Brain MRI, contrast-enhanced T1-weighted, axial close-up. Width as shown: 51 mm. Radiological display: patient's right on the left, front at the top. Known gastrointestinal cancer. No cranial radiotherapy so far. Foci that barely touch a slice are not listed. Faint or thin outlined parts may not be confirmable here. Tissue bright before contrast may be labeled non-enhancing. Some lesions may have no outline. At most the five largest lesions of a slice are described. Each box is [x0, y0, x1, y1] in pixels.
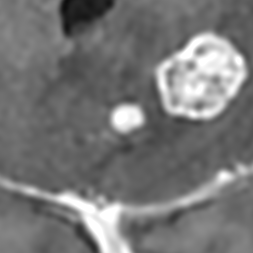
Findings: There is an enhancing lesion in the left medial cerebellum, measuring 8 × 7 mm. Position: box [109, 102, 148, 134]. There is an enhancing metastasis in the left posterior fossa, measuring 21 × 18 mm in the part shown. It is partly non-enhancing. In the picture: box [148, 30, 252, 120].
Impression: Multiple brain metastases.